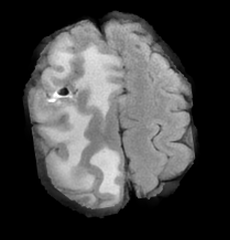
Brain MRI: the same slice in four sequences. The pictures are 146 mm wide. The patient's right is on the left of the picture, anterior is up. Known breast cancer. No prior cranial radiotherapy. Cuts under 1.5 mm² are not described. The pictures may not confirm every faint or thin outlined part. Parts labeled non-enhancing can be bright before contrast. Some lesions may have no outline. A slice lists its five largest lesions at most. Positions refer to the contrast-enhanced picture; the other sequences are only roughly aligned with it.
T2 FLAIR image.
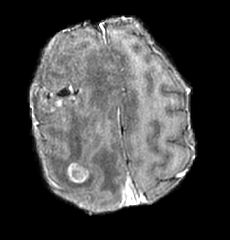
Contrast-enhanced T1-weighted image.
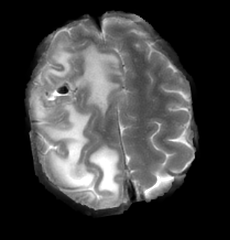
T2-weighted image.
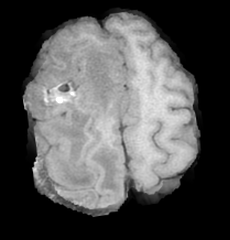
Unenhanced T1-weighted image.
{"cavity": "in the right frontal lobe, 22 × 18 mm, edema 112 × 59 mm", "lesion 1": "enhancement along the surgical cavity in the right frontal lobe, 9 × 4 mm in two parts, within the edema around the cavity", "lesion 2": "metastasis in the right frontoparietal region, 16 × 14 mm, within the edema around the cavity", "lesion 3": "enhancement along the surgical cavity in the right frontal lobe, 4 mm, within the edema around the cavity", "lesion 4": "enhancing tissue at the cavity margin in the right frontal lobe, 3 mm, within the edema around the cavity"}